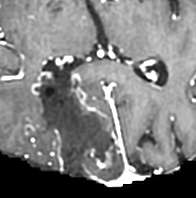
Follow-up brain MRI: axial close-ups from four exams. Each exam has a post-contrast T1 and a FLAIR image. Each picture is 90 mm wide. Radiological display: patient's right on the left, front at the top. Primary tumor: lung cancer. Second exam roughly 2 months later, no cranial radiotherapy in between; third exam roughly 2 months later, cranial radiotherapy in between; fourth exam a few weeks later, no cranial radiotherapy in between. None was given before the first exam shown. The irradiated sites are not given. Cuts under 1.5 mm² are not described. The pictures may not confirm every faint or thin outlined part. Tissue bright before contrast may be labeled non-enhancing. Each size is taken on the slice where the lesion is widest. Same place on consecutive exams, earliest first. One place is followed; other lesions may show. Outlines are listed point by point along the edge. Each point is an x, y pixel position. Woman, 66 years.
First exam: 18 × 5 mm, 0.50 mL, outline 77,71 82,78 82,87 88,98 78,92 76,82 75,85 71,84 71,76.
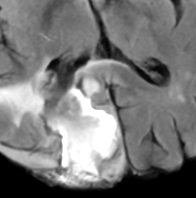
First exam, FLAIR: edema 21 × 11 mm at this level.
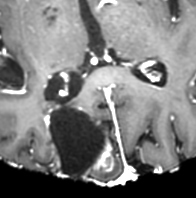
Second exam: no lesion outlined at this place.
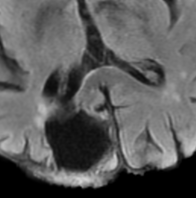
Second exam, FLAIR image.
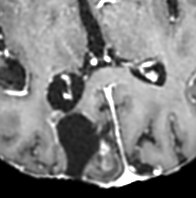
Third exam: no lesion outlined at this place.
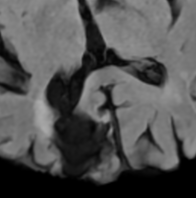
Third exam, FLAIR image.
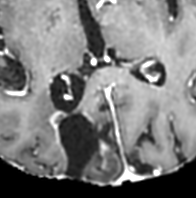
Fourth exam: no lesion outlined at this place.
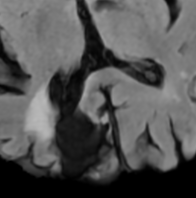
Fourth exam, FLAIR image.
Target: enhancement along the surgical cavity in the right cerebral hemisphere. On the second exam, it has no outline now; it measured 18 mm. On the third exam, it still has no outline. On the fourth exam, it still has no outline.